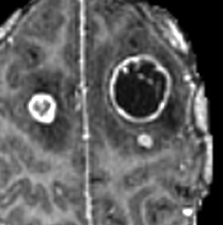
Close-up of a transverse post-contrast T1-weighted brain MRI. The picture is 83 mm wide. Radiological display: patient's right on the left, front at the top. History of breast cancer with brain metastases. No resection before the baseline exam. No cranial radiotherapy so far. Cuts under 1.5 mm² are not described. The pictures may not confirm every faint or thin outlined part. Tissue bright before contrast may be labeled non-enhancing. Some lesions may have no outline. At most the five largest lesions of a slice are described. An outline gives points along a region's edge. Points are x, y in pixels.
An enhancing lesion, 13 × 12 mm, lies in the right frontal lobe. It has a non-enhancing center. Location in the picture: outline (38, 92) (54, 94) (56, 118) (50, 124) (38, 122) (26, 110) (32, 94). In the left frontal lobe there is a ring-enhancing lesion, 27 × 24 mm. A rim of enhancement surrounds a non-enhancing core. Location in the picture: outline (134, 54) (152, 54) (169, 71) (168, 103) (152, 122) (126, 122) (106, 91) (113, 67). There is a metastasis in the left frontoparietal region, measuring 7 × 6 mm. In the picture: outline (146, 131) (152, 136) (152, 147) (149, 149) (137, 146) (137, 136).